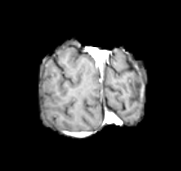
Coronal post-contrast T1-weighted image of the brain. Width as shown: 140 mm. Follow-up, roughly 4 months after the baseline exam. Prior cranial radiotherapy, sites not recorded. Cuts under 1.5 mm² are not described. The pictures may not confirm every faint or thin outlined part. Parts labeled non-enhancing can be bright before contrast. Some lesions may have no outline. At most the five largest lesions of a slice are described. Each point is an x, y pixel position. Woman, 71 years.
- A plaque-like enhancing deposit, 16 mm long and up to 3 mm thick, lies over the left parieto-occipital region. Location in the picture: (142, 89).